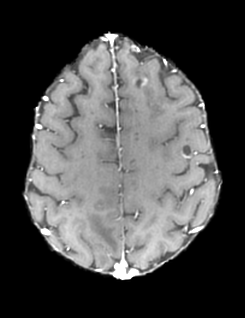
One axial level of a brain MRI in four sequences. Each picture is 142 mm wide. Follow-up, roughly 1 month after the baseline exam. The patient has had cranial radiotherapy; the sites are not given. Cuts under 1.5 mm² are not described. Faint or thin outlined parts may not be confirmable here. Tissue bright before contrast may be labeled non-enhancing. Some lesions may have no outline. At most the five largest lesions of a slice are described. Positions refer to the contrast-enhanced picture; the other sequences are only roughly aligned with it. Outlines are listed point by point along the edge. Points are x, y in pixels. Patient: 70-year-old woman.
Post-contrast T1-weighted image.
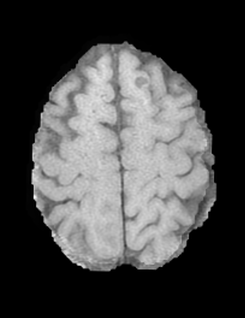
Pre-contrast T1-weighted image.
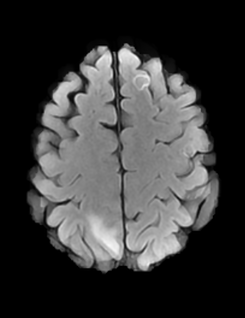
FLAIR image.
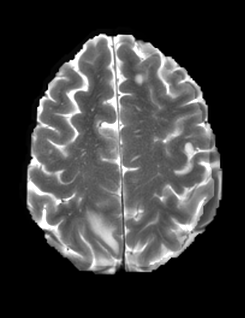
T2-weighted image.
A metastatic lesion in the left frontal lobe measures 10 × 7 mm. Bright T2/FLAIR signal (edema or treatment change) of 9 × 5 mm is outlined beside it. Position: outline (140, 76) (148, 78) (147, 85) (143, 88) (138, 88) (132, 83) (135, 77) (138, 78). A metastatic lesion, 10 × 8 mm, lies in the left frontal lobe. Bright T2/FLAIR signal (edema or treatment change) of 7 × 3 mm is outlined beside it. Location in the picture: outline (182, 144) (191, 146) (193, 150) (191, 159) (184, 159) (180, 155).